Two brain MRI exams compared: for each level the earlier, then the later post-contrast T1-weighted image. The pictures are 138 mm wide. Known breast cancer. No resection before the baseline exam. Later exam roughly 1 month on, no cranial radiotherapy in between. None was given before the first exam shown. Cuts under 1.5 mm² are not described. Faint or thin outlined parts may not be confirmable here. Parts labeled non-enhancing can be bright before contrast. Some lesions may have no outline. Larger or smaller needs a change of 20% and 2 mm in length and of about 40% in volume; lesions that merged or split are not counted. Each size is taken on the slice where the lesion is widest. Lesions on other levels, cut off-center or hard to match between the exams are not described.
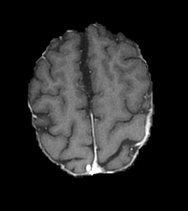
Level 1, earlier: lesion over the left frontoparietal region, 35 mm.
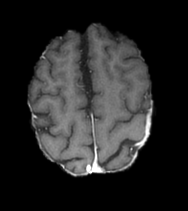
Level 1, later: the lesion over the left frontoparietal region measures 29 mm, previously 35 mm (volume 1.3 to 1.2 mL).
Lesions described: one.